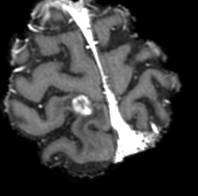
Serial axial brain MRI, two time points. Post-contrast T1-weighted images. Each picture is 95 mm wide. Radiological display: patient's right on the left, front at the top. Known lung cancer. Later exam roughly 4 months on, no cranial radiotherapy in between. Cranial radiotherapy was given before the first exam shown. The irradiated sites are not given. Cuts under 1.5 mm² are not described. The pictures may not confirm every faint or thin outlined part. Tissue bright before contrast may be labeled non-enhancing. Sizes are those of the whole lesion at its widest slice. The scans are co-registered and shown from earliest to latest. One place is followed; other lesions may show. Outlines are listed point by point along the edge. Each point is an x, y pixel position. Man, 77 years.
First exam: 12 × 11 mm, 0.83 mL, outline 77,95 85,95 90,101 92,107 92,113 90,115 80,115 73,109 70,99.
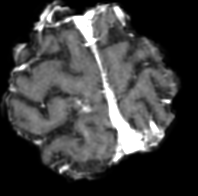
Second exam: 9 × 5 mm, 0.16 mL, outline 79,100 86,106 89,104 92,107 90,113 85,114 82,111 81,107 78,104.
Findings: The images follow a metastasis in the right frontoparietal region. On the second exam, it is smaller: 9 mm, previously 12 mm (volume 0.83 to 0.16 mL).
Impression: Smaller lesion in the right frontoparietal region.